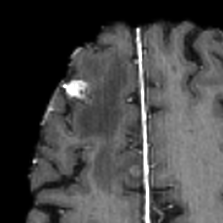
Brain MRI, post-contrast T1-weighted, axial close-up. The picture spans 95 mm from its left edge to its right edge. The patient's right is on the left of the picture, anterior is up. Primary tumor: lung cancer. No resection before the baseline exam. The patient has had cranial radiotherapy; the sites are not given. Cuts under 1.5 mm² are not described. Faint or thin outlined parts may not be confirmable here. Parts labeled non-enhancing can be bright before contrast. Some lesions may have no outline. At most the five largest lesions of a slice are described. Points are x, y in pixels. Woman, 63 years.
- An enhancing nodule, 11 × 9 mm, lies in the right frontal lobe. Position: (77, 89).
- In the paramedian frontal region there is a lesion, 6 × 5 mm. Its enhancement is faint at this level. Location in the picture: (135, 169).